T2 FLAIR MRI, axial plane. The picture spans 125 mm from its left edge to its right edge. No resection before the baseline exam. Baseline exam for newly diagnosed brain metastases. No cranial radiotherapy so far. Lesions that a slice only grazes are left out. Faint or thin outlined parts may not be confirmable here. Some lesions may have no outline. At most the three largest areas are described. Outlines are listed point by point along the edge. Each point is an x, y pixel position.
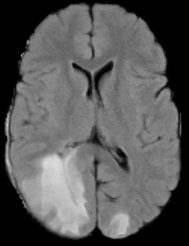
Findings: Bright signal of 58 × 43 mm, in keeping with edema, lies around an 18 × 6 mm lesion in the right cerebral hemisphere. Extent of the bright signal: outline 75,150 74,163 83,178 89,213 89,222 82,227 79,236 61,234 50,228 47,220 33,212 21,190 22,180 35,177 39,172 37,160 50,153 63,157, except outline 54,196 58,196 58,197 60,198 60,204 57,204 57,203 55,201 54,201 53,198. Confluent edema of 17 × 14 mm surrounds two lesions, the largest 11 × 8 mm in the left occipital lobe. Extent of the bright signal: outline 118,213 127,213 128,216 130,217 130,227 128,228 127,234 125,234 124,236 114,236 120,231 120,229 118,227 110,226 111,219 113,218 114,215.
Impression: Perilesional edema.